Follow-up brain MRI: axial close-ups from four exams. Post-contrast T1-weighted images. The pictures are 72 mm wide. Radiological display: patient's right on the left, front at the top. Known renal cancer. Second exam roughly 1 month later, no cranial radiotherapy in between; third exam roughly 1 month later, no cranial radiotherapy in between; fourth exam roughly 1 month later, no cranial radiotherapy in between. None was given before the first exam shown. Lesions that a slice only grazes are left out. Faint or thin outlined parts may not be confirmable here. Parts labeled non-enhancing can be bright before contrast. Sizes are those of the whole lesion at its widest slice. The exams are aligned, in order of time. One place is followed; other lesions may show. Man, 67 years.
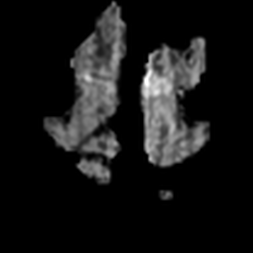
First exam: 8 mm across, 0.13 mL.
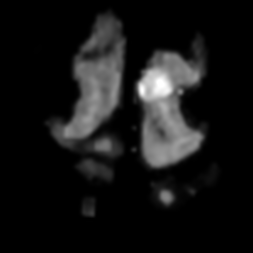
Second exam: 10 mm across, 0.35 mL.
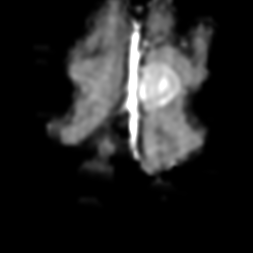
Third exam: 15 mm across, 1.0 mL.
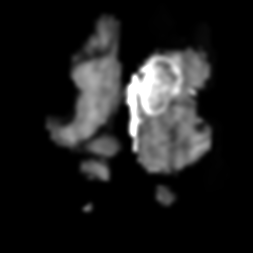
Fourth exam: 19 mm across, 1.0 mL.
- Target: a plaque-like enhancing deposit over the left frontal region.
- On the second exam, it is larger: 10 mm, previously 8 mm.
- On the third exam, it is larger: 15 mm, previously 10 mm (volume 0.35 to 1.0 mL).
- On the fourth exam, it measures 19 mm against 15 mm before (volume 1.0 to 1.0 mL).